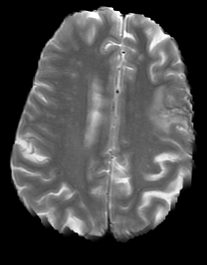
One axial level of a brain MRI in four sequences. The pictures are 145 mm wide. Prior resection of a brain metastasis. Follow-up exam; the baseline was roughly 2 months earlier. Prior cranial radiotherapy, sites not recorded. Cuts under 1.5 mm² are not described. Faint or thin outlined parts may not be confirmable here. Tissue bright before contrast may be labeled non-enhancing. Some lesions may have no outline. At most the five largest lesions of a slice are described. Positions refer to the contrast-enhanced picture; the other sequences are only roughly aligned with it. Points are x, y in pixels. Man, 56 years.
T2-weighted image.
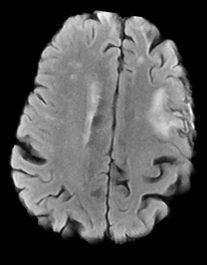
FLAIR image.
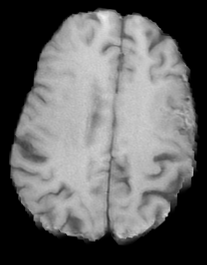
Pre-contrast T1-weighted image.
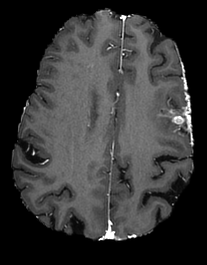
T1-weighted post-gadolinium image.
There is a surgical cavity in the left frontal lobe, 9 × 4 mm on this slice. T2/FLAIR-bright signal of 35 × 22 mm, edema or treatment change, borders it. Position: (182, 129). A metastasis, 4 mm, lies at the surface of the right frontal region. In the picture: (100, 10). Enhancement along the surgical cavity in the left frontal lobe measures 24 mm long and up to 9 mm thick. The bright signal around the cavity reaches it. Location in the picture: (182, 120). Enhancing tissue at the cavity margin in the left frontal lobe measures 5 × 2 mm. It is faint on this slice. In the picture: (179, 133).